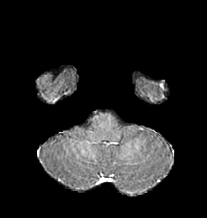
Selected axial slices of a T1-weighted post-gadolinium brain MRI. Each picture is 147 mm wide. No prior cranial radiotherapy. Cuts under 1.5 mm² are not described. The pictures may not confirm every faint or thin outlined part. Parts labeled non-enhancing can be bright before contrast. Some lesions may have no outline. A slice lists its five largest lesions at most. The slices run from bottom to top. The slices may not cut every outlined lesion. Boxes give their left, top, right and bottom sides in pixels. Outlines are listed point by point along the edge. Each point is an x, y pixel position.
Slice 1: No metastasis is outlined at this level.
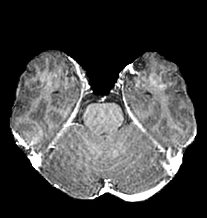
Slice 2: No metastasis recorded here.
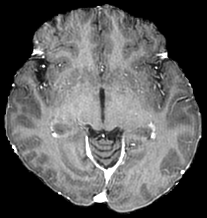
Slice 3: No metastasis is outlined at this level.
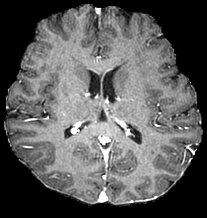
Slice 4: No lesion marked on this slice.
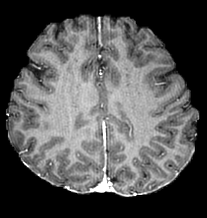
Slice 5: No metastasis is outlined at this level.
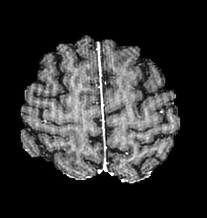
Slice 6: No metastasis is outlined at this level.
Findings: No enhancing metastasis is recorded on this study.